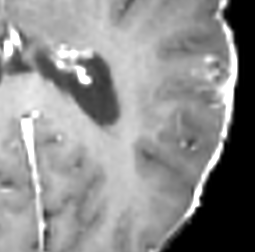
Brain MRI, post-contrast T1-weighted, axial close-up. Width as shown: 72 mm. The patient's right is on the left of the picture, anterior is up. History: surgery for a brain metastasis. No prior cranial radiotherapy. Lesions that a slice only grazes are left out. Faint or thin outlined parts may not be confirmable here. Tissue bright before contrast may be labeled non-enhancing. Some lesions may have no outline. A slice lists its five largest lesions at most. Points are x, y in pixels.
There is enhancement along the surgical cavity in the left temporal lobe, measuring 22 × 14 mm in two parts. Its enhancement is faint at this level. Location in the picture: parts at (165, 106) and (199, 76).